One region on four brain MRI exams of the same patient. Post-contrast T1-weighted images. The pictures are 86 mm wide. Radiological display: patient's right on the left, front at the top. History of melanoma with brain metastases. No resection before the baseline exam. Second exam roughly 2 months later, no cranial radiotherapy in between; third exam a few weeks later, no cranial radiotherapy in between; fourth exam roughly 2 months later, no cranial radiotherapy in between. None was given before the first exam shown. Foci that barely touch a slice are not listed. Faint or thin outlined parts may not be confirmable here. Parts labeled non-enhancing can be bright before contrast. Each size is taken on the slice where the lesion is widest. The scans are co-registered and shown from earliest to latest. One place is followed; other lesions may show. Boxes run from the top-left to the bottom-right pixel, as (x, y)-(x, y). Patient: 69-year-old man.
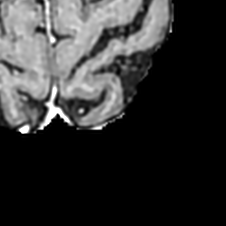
First exam: no lesion outlined at this place.
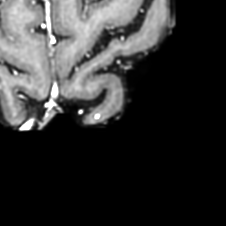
Second exam: 3 mm, 0.01 mL, box (94, 115)-(100, 120).
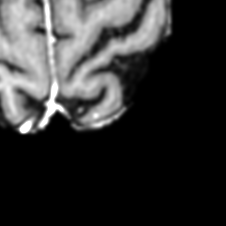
Third exam: 3 mm, 0.01 mL in two parts, box (91, 113)-(99, 119).
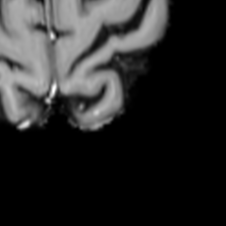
Fourth exam: 3 mm, 0.01 mL, box (94, 111)-(98, 116).
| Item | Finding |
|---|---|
| Lesion | lesion in the left parietal lobe |
| Second exam | was not there before and measures 3 mm |
| Third exam | has a volume of 0.01 mL, previously 0.01 mL |
| Fourth exam | has a volume of 0.01 mL, previously 0.01 mL |